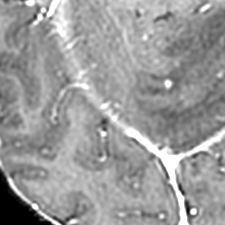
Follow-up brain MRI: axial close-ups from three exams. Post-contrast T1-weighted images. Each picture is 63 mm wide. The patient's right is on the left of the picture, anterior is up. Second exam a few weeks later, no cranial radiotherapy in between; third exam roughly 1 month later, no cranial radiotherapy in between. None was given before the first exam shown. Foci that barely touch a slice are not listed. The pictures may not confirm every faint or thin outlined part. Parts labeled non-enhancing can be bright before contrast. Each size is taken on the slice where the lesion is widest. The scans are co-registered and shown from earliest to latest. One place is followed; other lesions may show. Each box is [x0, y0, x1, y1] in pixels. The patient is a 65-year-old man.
First exam: 3 mm, 0.02 mL, box [164, 79, 174, 89].
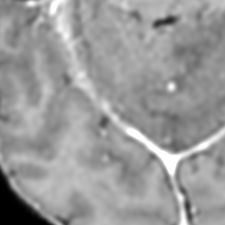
Second exam: 4 mm, 0.02 mL, box [166, 79, 179, 92].
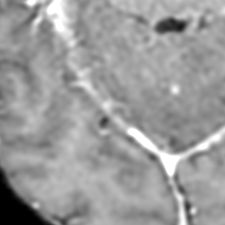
Third exam: 4 mm, 0.03 mL, box [169, 82, 179, 94].
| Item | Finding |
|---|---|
| Lesion | metastasis in the cerebellum near the midline |
| Second exam | measures 4 mm, previously 3 mm (volume 0.02 to 0.02 mL) |
| Third exam | measures about the same, 4 mm |